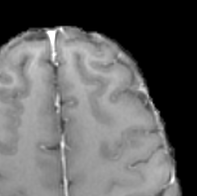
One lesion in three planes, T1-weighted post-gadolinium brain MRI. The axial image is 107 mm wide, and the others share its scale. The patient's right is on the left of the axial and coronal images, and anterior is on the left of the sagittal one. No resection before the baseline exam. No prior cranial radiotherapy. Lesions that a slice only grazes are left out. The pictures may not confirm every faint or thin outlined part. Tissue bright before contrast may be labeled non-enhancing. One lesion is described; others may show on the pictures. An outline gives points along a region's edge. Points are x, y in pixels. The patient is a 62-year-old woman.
Axial: 70 mm long and up to 4 mm thick, faint, outline 93,33 116,43 122,49 122,53 136,65 140,77 144,81 149,98 160,116 162,127 166,134 165,141 161,140 158,133 160,131 157,129 156,122 152,118 152,113 149,111 151,108 148,103 145,102 138,90 138,83 134,75 126,65 117,58 116,52 111,48 104,47 93,41.
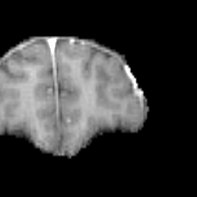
Coronal: 45 mm long and up to 4 mm thick, outline 92,45 99,45 102,48 108,48 110,50 114,50 123,58 126,59 127,65 130,68 132,75 135,77 138,87 144,93 144,96 147,100 147,107 141,107 139,104 138,96 135,93 134,88 128,81 128,78 125,72 123,71 123,68 121,66 119,66 117,59 113,58 107,53 100,53 94,48 92,48.
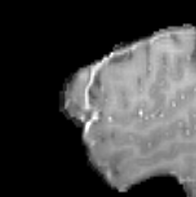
Sagittal: 57 × 22 mm, outline 136,42 141,43 141,50 133,53 130,51 121,58 109,61 107,68 105,64 102,73 95,77 89,103 98,107 100,119 87,133 86,124 94,114 83,105 83,94 89,83 80,81 81,72 101,63 117,50 124,50 128,45 132,47.
There is a sheet-like enhancing lesion over the left frontal region. It extends over 70 mm in the axial plane and 63 mm in height; volume 5.7 mL.